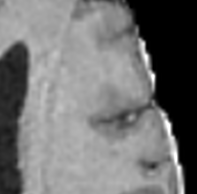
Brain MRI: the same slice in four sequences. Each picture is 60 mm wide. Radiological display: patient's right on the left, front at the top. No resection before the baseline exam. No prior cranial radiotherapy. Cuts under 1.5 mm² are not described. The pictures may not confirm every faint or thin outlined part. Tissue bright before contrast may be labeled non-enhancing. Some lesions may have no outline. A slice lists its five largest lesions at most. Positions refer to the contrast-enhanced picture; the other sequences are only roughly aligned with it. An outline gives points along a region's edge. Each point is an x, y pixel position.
Contrast-enhanced T1-weighted image.
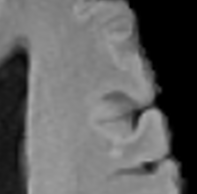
T2 FLAIR image.
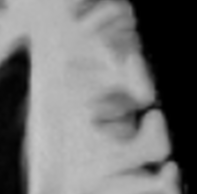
Unenhanced T1-weighted image.
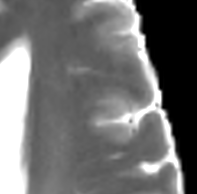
T2-weighted image.
There is a thin, surface-based enhancing metastasis over the left frontal region, measuring 16 mm long and up to 3 mm thick. Location in the picture: outline (139, 39) (146, 43) (148, 61) (152, 64) (152, 71) (155, 76) (154, 89) (148, 86) (145, 76) (145, 63) (138, 54). A sheet-like enhancing lesion over the left frontoparietal region measures 25 mm long and up to 3 mm thick in the part shown. Location in the picture: outline (164, 114) (168, 114) (171, 134) (177, 143) (177, 163) (184, 171) (184, 193) (177, 193) (179, 189) (175, 161) (170, 157) (170, 145) (164, 138) (161, 123).